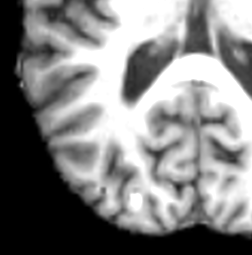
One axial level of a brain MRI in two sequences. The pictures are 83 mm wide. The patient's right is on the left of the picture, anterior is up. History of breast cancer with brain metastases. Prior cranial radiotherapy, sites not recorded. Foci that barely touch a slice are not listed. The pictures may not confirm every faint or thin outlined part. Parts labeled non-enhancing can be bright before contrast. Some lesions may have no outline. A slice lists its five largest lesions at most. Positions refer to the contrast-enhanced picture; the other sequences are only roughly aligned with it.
Pre-contrast T1-weighted image.
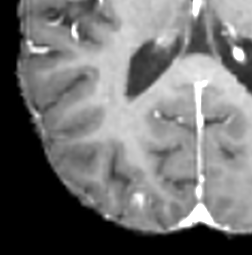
Contrast-enhanced T1-weighted image.
A metastasis in the right parieto-occipital region measures 8 × 6 mm. It has a part labeled non-enhancing.